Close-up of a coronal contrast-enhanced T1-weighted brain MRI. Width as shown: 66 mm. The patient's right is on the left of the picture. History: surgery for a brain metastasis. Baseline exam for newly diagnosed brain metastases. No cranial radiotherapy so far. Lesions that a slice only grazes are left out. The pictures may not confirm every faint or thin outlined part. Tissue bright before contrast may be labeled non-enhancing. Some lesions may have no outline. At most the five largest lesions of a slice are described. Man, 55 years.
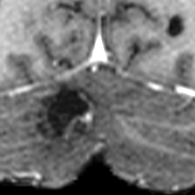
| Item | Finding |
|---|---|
| Cavity | in the right cerebellar hemisphere, 24 × 19 mm |